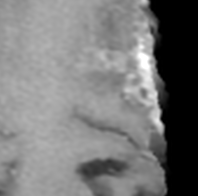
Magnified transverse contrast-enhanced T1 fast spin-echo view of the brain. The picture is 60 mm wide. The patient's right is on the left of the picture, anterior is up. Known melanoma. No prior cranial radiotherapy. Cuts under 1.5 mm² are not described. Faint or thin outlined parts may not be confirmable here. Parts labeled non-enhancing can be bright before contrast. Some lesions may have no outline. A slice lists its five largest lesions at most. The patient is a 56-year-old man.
- Postoperative cavity in the left frontal lobe, 12 × 6 mm.
- Enhancement along the surgical cavity in the left frontal lobe measures 18 mm long and up to 6 mm thick.